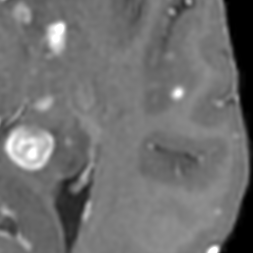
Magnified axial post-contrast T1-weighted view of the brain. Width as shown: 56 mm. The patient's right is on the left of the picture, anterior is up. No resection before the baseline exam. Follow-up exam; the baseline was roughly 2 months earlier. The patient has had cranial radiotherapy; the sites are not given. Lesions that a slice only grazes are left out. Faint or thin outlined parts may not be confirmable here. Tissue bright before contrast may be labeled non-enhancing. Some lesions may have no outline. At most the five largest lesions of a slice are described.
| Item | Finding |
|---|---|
| Lesion 1 | metastasis in the left temporo-occipital region, 12 × 11 mm |
| Lesion 2 | lesion in the left cerebral hemisphere, 5 × 5 mm in the part shown, with a part labeled non-enhancing |
| Lesion 3 | enhancing nodule in the left cerebral hemisphere, 4 mm |
| Lesion 4 | enhancing lesion in the left cerebral hemisphere, 8 × 5 mm |
| Lesion 5 | enhancing lesion in the left temporal lobe, 4 mm |